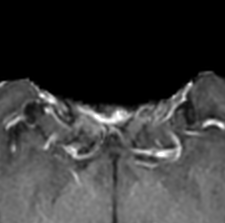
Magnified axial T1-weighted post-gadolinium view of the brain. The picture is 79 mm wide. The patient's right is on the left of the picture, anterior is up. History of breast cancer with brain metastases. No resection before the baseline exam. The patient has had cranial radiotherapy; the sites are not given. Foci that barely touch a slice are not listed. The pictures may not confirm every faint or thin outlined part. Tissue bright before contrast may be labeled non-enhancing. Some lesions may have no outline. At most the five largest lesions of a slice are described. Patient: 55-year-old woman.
Findings: A plaque-like enhancing deposit, 3 mm in the part shown, lies over the right frontotemporal region. Over the paramedian frontal region there is a plaque-like enhancing deposit, 19 × 6 mm.
Impression: Multiple brain metastases.